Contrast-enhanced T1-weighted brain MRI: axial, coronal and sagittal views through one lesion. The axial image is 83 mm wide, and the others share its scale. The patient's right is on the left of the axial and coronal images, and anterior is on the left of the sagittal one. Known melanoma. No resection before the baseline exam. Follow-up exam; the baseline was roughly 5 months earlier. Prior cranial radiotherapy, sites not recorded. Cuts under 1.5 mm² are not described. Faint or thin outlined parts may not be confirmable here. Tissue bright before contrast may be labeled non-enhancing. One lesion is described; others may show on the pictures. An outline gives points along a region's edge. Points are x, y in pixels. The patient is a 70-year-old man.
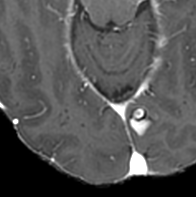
Axial: 15 × 12 mm, outline 142,107 153,107 164,114 158,129 146,137 139,137 130,128 129,121 130,116.
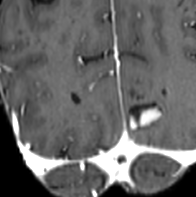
Coronal: 20 × 14 mm, outline 158,104 162,106 164,114 162,130 143,142 133,142 130,136 130,116 137,117 148,105.
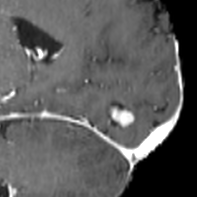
Sagittal: 17 × 13 mm, outline 110,104 120,109 132,109 135,115 137,132 126,142 115,136 115,131 109,132 107,130 107,113.
The images show a metastasis near the tentorium on the left. Overall size: 15 × 12 mm axially, 16 mm craniocaudally; volume 1.4 mL. The part labeled non-enhancing makes up 100% of its volume.